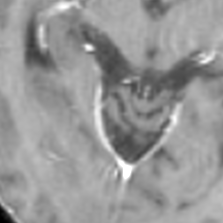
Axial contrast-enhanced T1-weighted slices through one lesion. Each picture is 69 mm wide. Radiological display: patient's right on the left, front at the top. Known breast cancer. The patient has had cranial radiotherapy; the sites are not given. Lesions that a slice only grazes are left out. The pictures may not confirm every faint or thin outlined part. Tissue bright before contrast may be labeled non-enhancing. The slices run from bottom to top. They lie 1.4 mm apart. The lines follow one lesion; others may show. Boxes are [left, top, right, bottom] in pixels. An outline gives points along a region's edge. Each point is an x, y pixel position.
Slice 1: the lesion has no outline here.
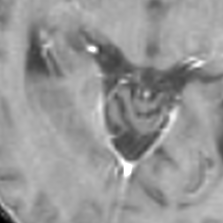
Slice 2: 5 mm, faint, box [92, 106, 99, 121].
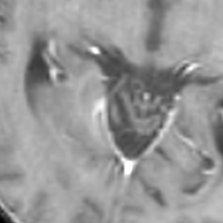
Slice 3: 8 × 5 mm, box [92, 97, 106, 121].
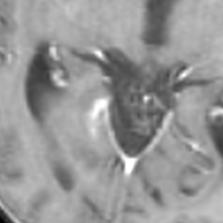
Slice 4: 15 × 7 mm, box [85, 97, 110, 142].
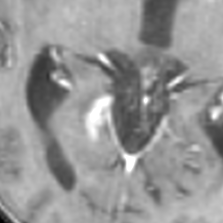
Slice 5: 15 × 8 mm, box [85, 97, 114, 142].
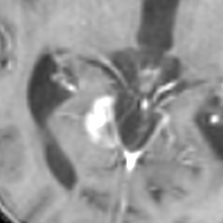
Slice 6: 17 × 12 mm, box [85, 97, 117, 149].
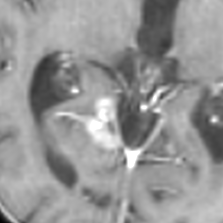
Slice 7: 17 × 11 mm, box [85, 97, 122, 151].
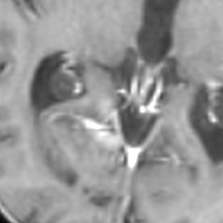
Slice 8: 16 × 11 mm, outline 102,99 109,100 115,109 115,119 109,121 108,128 112,135 122,136 122,143 116,149 107,149 95,142 92,133 81,125 83,119 101,120 99,109.
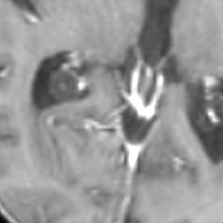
Slice 9: the lesion has no outline here.
- The images show an enhancing lesion in the right parieto-occipital region.
- It measures 17 × 12 mm in the axial plane and 10 mm in total height, with a volume of 0.66 mL.